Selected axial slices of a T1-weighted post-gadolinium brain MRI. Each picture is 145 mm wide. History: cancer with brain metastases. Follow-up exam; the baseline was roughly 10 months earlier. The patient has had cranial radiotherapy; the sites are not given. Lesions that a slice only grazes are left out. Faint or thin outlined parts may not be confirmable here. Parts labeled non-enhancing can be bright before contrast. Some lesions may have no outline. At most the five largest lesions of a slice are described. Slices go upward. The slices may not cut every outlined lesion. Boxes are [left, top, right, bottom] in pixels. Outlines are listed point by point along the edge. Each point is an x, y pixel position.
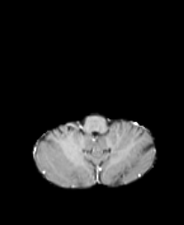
Slice 1: No metastasis recorded here.
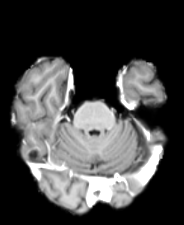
Slice 2: Enhancement along the surgical cavity in the right temporal lobe, 12 mm long and up to 3 mm thick, outline 35,146 38,146 41,148 41,153 40,152 38,151 37,148 36,150 30,151 27,154 27,151 30,148; surgical cavity in the right temporal lobe, 10 × 8 mm; box [28, 148, 40, 159].
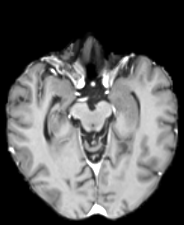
Slice 3: No lesion marked on this slice.
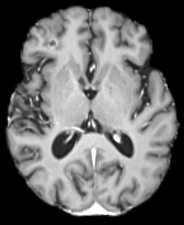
Slice 4: Faint lesion in the right frontal lobe, 11 × 10 mm, box [47, 37, 59, 50].
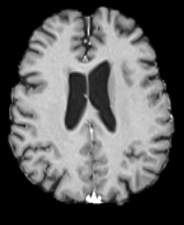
Slice 5: No lesion marked on this slice.
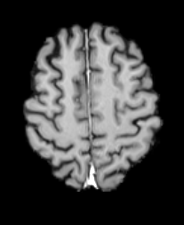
Slice 6: No lesion marked on this slice.
{"metastasis": "single, 11 × 10 mm in the right frontal lobe, 0.45 mL", "cavity": "in the right temporal lobe, 10 × 8 mm, with 0.14 mL of enhancing tissue at its margin"}